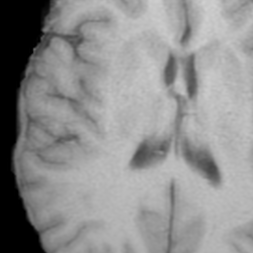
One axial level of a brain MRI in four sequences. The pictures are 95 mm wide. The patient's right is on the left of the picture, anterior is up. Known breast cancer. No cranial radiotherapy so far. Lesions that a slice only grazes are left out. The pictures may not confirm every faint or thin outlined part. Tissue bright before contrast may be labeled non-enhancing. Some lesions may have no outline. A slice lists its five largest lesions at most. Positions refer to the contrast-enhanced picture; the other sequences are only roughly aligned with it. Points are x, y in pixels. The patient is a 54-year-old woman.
Pre-contrast T1-weighted image.
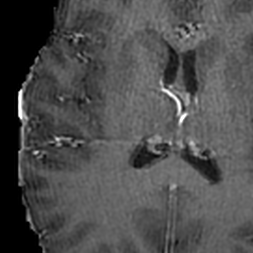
Post-contrast T1-weighted image.
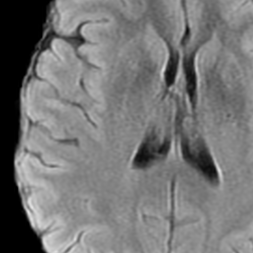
FLAIR image.
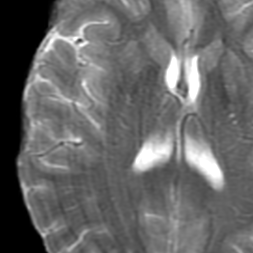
T2-weighted image.
Findings: There is a plaque-like enhancing deposit over the right cerebral hemisphere, measuring 46 mm long and up to 3 mm thick. In the picture: (21, 113).
Impression: Thin, surface-based enhancing metastasis over the right cerebral hemisphere.